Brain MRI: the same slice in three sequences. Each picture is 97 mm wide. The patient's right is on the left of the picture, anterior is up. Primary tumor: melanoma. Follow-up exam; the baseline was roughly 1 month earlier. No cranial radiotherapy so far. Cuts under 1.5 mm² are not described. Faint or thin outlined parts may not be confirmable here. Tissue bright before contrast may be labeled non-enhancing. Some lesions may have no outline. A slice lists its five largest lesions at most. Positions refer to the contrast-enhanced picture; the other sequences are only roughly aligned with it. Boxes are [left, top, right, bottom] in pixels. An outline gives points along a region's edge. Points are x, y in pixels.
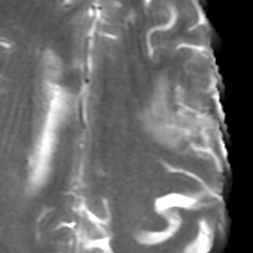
T2-weighted image.
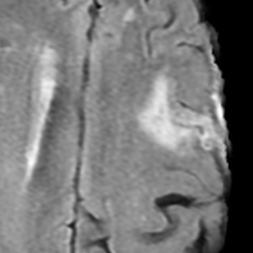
FLAIR image.
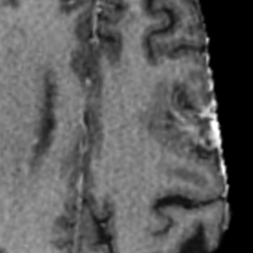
Contrast-enhanced T1-weighted image.
- There is a surgical cavity in the left frontal lobe, 13 × 7 mm on this slice. T2/FLAIR-bright signal of 30 × 22 mm, edema or treatment change, borders it. Position: box [194, 116, 212, 148].
- There is enhancing tissue at the cavity margin in the left frontal lobe, measuring 18 × 15 mm in two parts. It lies within the bright signal around the cavity. In the picture: parts at outline 181,119 193,122 196,126 200,127 199,136 205,143 206,148 202,148 198,143 194,142 181,131 181,126 184,124 and outline 207,105 211,106 211,110 218,118 221,142 217,148 207,149 212,144 210,119 197,116 201,111 201,106.